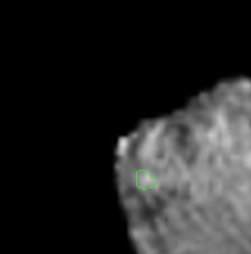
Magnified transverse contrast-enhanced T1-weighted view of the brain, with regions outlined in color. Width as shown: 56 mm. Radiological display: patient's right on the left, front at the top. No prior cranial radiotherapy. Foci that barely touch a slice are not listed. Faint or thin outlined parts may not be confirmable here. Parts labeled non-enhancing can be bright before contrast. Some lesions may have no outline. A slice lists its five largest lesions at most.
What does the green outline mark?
An enhancing nodule in the right cerebellar hemisphere measures 5 × 4 mm.